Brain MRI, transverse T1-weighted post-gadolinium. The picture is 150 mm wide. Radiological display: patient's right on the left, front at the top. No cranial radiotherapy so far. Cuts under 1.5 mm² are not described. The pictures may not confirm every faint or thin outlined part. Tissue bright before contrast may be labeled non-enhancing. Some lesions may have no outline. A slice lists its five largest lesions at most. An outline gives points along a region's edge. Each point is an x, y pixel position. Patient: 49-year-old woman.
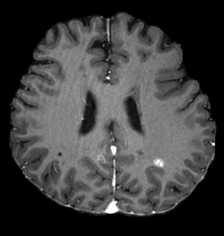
{"lesions on this slice": 2, "lesion 1": "enhancing lesion in the right cerebral hemisphere, 8 × 6 mm; outline 98,154 103,154 105,157 104,164 102,164 103,162 102,161 97,161", "lesion 2": "lesion in the left parietal lobe, 8 × 7 mm, with a part labeled non-enhancing; outline 156,158 163,159 165,162 164,168 157,167 154,165 153,161"}